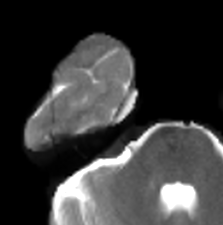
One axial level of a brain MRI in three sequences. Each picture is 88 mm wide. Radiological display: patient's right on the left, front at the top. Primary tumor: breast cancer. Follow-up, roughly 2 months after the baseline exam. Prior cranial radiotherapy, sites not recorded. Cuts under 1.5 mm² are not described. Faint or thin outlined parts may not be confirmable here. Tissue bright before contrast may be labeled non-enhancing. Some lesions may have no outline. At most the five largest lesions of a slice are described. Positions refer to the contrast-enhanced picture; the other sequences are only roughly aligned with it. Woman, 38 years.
T2-weighted image.
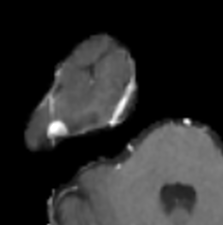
T1-weighted post-gadolinium image.
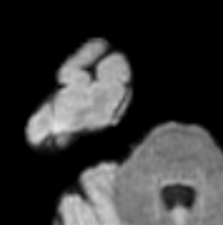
T2 FLAIR image.
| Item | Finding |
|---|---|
| Lesion 1 | metastasis in the right temporal lobe, 9 × 8 mm |